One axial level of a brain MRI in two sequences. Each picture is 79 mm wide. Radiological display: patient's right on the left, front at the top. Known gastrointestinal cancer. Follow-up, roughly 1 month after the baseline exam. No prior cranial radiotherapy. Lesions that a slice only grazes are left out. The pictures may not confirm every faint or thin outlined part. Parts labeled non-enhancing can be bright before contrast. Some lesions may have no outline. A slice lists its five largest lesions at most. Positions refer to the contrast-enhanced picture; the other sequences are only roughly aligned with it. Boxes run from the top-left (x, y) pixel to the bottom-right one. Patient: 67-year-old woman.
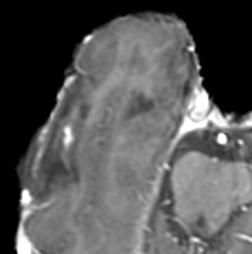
Post-contrast T1-weighted image.
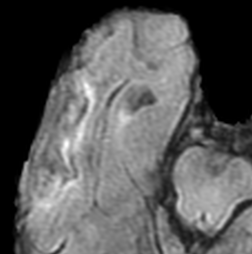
FLAIR image.
Postoperative cavity in the right temporal lobe, 13 × 4 mm. T2/FLAIR-bright signal of 19 × 4 mm, edema or treatment change, borders it. Position: box (68, 142) to (80, 182). Enhancing tissue at the cavity margin, 9 × 4 mm, lies in the right temporal lobe. The same patch of bright signal touches it. Position: box (62, 122) to (75, 150).